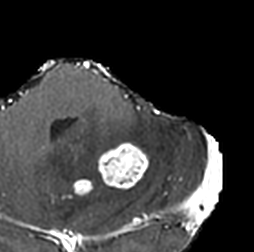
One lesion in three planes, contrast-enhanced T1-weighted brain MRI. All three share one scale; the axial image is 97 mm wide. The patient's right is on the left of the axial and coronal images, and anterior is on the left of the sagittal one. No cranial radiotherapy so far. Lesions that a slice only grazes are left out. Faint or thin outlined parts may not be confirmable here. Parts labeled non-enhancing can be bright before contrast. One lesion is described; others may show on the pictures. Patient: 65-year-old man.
Axial: 21 × 18 mm.
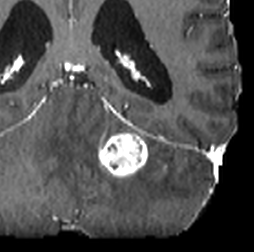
Coronal: 21 × 18 mm.
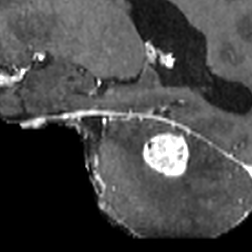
Sagittal: 20 × 18 mm.
The images show an enhancing mass in the left cerebellar hemisphere. Overall size: 21 × 18 mm axially, 17 mm craniocaudally; volume 3.2 mL.